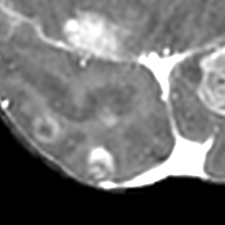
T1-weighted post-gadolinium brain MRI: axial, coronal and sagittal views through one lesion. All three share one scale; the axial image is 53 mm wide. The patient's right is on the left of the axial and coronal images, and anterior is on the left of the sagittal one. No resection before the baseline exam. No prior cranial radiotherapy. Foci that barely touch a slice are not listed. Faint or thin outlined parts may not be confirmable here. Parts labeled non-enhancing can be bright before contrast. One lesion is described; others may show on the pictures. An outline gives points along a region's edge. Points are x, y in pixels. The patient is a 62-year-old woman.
Axial: 9 × 7 mm, outline 94,138 114,151 114,167 100,178 85,163.
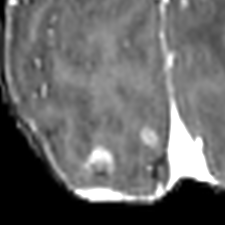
Coronal: 10 × 7 mm, outline 98,132 114,147 114,170 102,176 85,166 89,140.
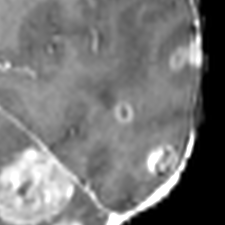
Sagittal: 10 × 9 mm, outline 158,131 179,158 160,177 138,167 142,143.
- There is a lesion in the right occipital lobe.
- It measures 9 × 7 mm in the axial plane and 10 mm in total height, with a volume of 0.24 mL.
- The part labeled non-enhancing makes up 91% of its volume.